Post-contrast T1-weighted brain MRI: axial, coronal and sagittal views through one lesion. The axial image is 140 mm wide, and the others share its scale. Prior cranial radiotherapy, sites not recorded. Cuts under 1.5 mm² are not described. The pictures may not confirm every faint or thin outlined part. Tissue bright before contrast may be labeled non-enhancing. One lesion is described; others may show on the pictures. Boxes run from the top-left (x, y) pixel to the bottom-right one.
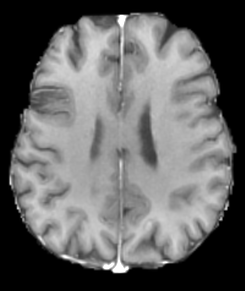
Axial: 6 × 4 mm, faint, box (144, 221) to (152, 230).
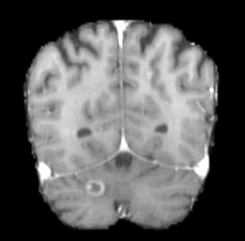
Coronal: 5 × 4 mm, faint, box (145, 71) to (152, 80).
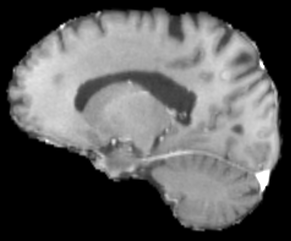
Sagittal: 6 × 6 mm, faint, box (221, 71) to (230, 80).
{"lesion": "enhancing lesion in the left parietal lobe", "size": "6 × 4 mm axial, 5 mm high, 0.06 mL"}